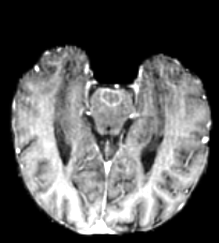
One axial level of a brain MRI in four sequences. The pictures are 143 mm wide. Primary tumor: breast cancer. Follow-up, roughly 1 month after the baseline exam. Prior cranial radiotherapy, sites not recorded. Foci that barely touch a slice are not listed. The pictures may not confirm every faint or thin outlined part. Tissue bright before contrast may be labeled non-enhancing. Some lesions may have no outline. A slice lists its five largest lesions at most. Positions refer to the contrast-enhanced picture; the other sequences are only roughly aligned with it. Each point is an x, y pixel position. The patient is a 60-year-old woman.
T1-weighted post-gadolinium image.
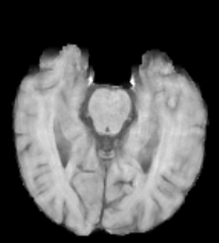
Pre-contrast T1-weighted image.
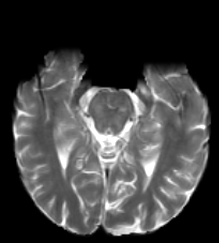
T2-weighted image.
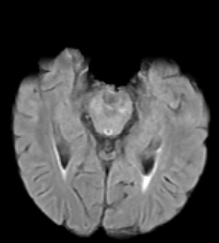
T2 FLAIR image.
- In the brainstem there is a ring-enhancing metastasis, 16 × 13 mm. It is ring-enhancing. Location in the picture: (112, 98).